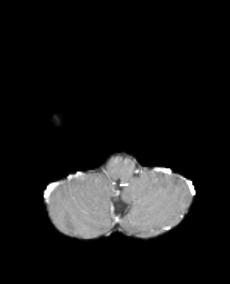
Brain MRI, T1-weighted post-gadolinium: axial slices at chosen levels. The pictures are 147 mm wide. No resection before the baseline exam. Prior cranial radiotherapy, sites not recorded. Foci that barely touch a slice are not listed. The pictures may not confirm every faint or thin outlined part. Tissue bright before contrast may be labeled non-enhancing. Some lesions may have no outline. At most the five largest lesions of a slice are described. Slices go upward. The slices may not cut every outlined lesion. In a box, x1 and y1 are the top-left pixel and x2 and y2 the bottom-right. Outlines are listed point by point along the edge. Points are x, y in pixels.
Slice 1: No metastasis recorded here.
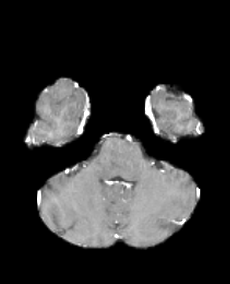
Slice 2: No lesion marked on this slice.
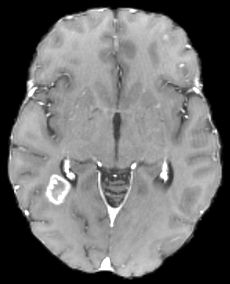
Slice 3: Enhancing metastasis in the right temporo-occipital region, 20 × 17 mm; poorly enhancing lesion in the left frontal lobe, 2 mm, box x1=164 y1=36 x2=167 y2=39.
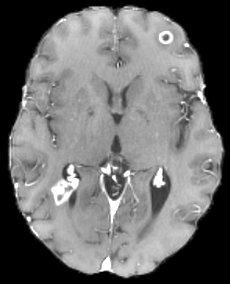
Slice 4: Enhancing metastasis in the right temporo-occipital region, 18 × 15 mm; enhancing lesion in the left frontal lobe, 11 × 10 mm.
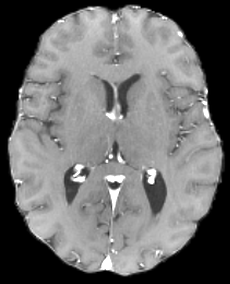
Slice 5: No metastasis is outlined at this level.
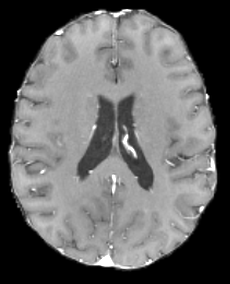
Slice 6: Lesion in the left parieto-occipital region, 3 mm, box x1=144 y1=208 x2=148 y2=211.
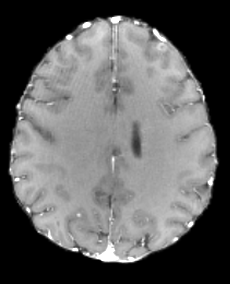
Slice 7: Enhancing nodule in the right parietal lobe, 4 mm; enhancing metastasis in the left frontal lobe, 7 × 6 mm.
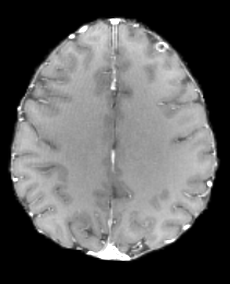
Slice 8: Enhancing lesion in the left frontal lobe, 9 × 8 mm.
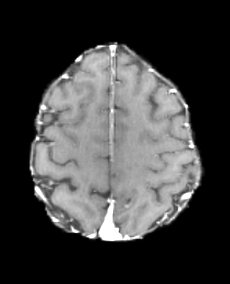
Slice 9: Poorly enhancing lesion in the right parieto-occipital region, 3 mm, box x1=94 y1=230 x2=97 y2=234.
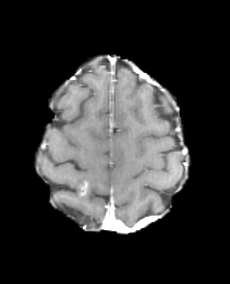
Slice 10: Enhancing metastasis in the right parietal lobe, 11 × 7 mm.
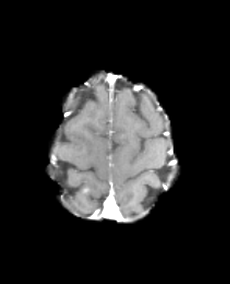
Slice 11: Enhancing nodule in the right parietal lobe, 6 × 4 mm.
- Outlined metastases on these slices: seven.
- The largest by volume lies in the right temporo-occipital region and measures 20 × 17 mm.